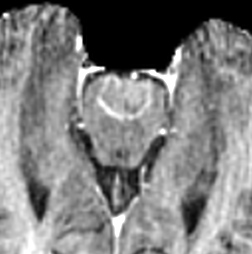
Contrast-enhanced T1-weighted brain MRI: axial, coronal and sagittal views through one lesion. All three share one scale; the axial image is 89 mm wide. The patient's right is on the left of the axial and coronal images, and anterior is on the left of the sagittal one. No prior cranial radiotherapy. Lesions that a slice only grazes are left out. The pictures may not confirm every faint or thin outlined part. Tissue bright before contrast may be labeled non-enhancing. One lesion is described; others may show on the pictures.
Axial: 20 × 16 mm.
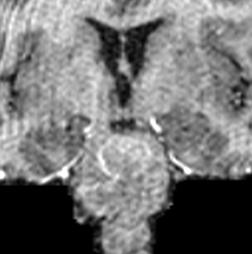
Coronal: 19 × 14 mm.
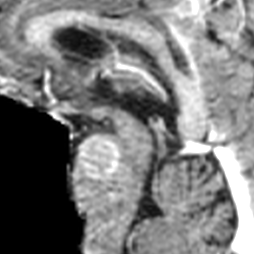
Sagittal: 16 × 15 mm.
- There is a centrally non-enhancing metastasis in the brainstem.
- It measures 20 × 16 mm in the axial plane and 15 mm in total height, with a volume of 2.0 mL.
- The non-enhancing core makes up 35% of its volume.